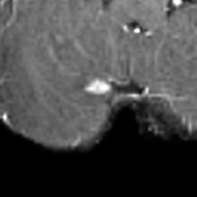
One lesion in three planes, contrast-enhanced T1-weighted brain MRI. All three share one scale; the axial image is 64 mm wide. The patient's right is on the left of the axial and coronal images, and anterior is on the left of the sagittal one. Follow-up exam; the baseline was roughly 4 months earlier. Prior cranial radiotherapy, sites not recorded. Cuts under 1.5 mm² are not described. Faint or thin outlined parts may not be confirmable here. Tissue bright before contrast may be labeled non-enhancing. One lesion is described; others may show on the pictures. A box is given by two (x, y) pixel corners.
Axial: 9 × 5 mm, box (84, 79)-(111, 94).
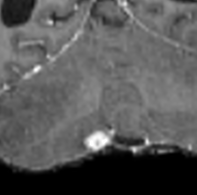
Coronal: 10 × 6 mm, box (83, 131)-(112, 151).
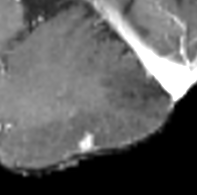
Sagittal: 7 × 6 mm, box (79, 131)-(95, 151).
The images show an enhancing nodule in the right medial cerebellum. Overall size: 9 × 5 mm axially, 6 mm craniocaudally; volume 0.15 mL.